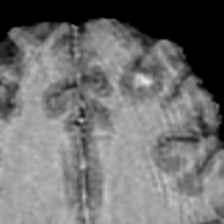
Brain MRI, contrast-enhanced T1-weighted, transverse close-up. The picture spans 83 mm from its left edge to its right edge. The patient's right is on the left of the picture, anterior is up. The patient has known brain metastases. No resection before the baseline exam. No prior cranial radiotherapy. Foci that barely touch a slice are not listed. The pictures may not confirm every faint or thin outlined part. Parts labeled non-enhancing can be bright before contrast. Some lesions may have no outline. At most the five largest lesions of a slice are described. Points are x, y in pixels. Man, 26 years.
Findings: There is an enhancing metastasis in the left frontal lobe, measuring 8 × 7 mm. Position: (140, 81).
Impression: Enhancing lesion in the left frontal lobe.